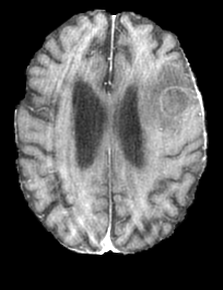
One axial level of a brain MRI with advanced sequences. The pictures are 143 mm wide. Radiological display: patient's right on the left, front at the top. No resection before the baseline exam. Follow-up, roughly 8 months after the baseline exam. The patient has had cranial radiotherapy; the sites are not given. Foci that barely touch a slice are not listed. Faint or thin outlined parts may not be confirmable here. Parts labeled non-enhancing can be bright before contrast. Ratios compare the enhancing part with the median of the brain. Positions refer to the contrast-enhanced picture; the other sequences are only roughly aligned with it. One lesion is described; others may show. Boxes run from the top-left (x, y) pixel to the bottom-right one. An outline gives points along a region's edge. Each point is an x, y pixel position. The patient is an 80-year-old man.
Post-contrast T1-weighted image.
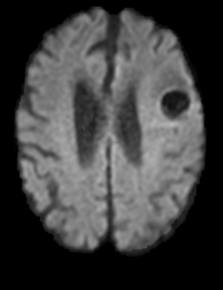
Diffusion-weighted image.
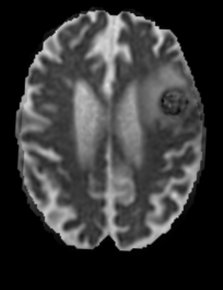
ADC map.
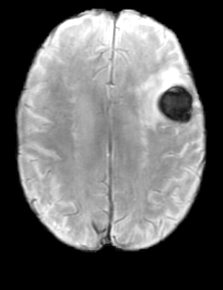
Susceptibility-weighted image.
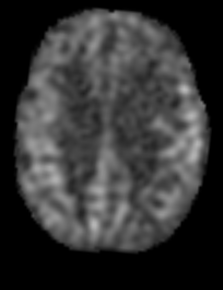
Arterial spin labeling perfusion image.
Over the left frontal region there is a sheet-like enhancing lesion, 55 mm from end to end in four parts. It enhances as a rim around a non-enhancing center. Location in the picture: largest parts at box (158, 85) to (191, 120) and box (188, 64) to (190, 68) and outline 189,70 193,72 193,75 196,79 197,87 201,94 201,98 203,102 203,111 204,112 204,120 203,121 206,124 206,132 207,133 206,137 203,135 203,123 202,122 202,114 201,113 201,104 196,93 196,88 194,86 194,82 191,76 191,73. The ADC of the enhancing part is about 0.8 times that of brain. The ASL signal of the enhancing part is about 0.9 times that of brain.